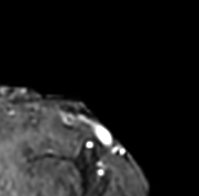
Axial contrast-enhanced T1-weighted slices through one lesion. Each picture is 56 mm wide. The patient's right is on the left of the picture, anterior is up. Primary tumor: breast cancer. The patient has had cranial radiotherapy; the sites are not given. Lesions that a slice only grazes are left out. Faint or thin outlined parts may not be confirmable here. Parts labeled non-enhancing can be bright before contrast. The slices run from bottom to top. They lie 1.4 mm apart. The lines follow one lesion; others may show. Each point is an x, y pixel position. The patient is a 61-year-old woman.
Slice 1: the lesion has no outline here.
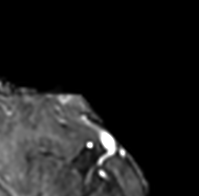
Slice 2: 9 × 4 mm, (76, 99).
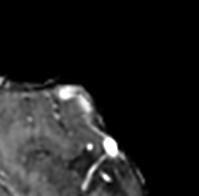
Slice 3: 12 mm long and up to 4 mm thick, (64, 93).
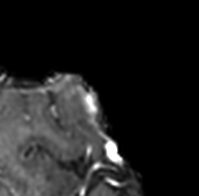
Slice 4: 8 × 4 mm, (90, 107).
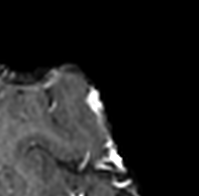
Slice 5: 8 × 5 mm, (91, 99).
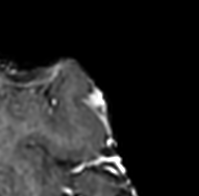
Slice 6: 8 × 6 mm, (95, 100).
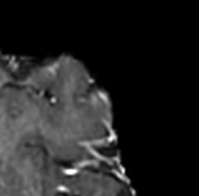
Slice 7: the lesion has no outline here.
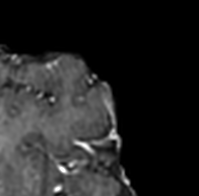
Slice 8: the lesion has no outline here.
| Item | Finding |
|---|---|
| Lesion | thin, surface-based enhancing metastasis over the left frontal region |
| Size | 12 mm in the axial plane and 9 mm in height, 0.16 mL |